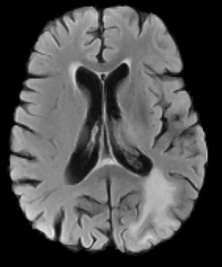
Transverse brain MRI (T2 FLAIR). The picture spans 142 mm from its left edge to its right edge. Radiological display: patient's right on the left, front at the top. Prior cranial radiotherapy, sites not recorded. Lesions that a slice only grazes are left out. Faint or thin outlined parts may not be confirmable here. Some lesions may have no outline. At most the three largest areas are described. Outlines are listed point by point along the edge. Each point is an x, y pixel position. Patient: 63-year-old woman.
A lesion of 6 × 4 mm in the left parieto-occipital region has surrounding bright signal, in keeping with edema, over 53 × 31 mm. Extent of the bright signal: outline 154,168 178,187 177,205 170,211 174,218 180,222 180,227 171,237 165,238 158,244 145,249 135,249 138,238 142,237 146,230 152,230 155,227 149,220 137,237 129,232 130,225 137,222 140,217 141,206 145,200 144,182.